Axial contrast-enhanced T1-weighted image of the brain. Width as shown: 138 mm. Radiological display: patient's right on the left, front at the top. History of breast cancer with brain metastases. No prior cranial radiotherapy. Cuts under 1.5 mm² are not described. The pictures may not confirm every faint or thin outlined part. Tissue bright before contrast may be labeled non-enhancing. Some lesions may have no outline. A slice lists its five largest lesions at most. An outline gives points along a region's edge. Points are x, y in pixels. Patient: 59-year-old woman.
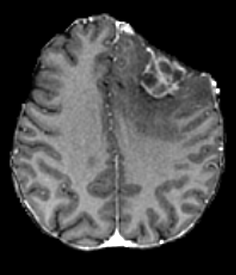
{"cavity": "in the left frontal lobe, 32 × 31 mm; outline (152, 51) (182, 64) (187, 69) (183, 74) (188, 78) (178, 96) (174, 96) (167, 103) (155, 105) (141, 100) (137, 91) (141, 73) (152, 57)"}